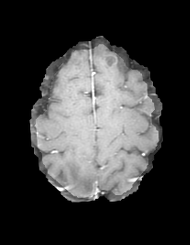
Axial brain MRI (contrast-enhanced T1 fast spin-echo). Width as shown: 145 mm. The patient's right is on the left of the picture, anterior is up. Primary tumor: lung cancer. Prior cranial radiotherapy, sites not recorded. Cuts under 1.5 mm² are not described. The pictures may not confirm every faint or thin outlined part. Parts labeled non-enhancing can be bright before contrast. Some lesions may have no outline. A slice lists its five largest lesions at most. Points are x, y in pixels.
- A metastatic lesion in the left frontal lobe measures 12 × 11 mm. In the picture: (107, 64).
- A largely non-enhancing lesion, 8 × 6 mm, lies in the left frontal lobe. Location in the picture: (145, 115).